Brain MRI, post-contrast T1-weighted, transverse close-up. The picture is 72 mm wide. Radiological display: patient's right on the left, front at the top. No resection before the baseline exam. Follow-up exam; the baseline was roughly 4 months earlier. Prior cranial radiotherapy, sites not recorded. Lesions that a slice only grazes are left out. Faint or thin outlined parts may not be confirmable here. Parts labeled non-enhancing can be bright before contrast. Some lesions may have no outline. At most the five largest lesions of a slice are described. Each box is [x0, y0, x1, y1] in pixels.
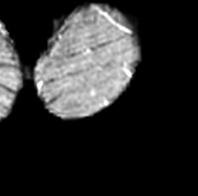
An enhancing lesion in the left cerebellar hemisphere measures 4 mm. Location in the picture: box [89, 88, 97, 99].